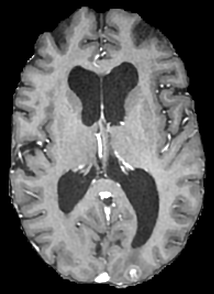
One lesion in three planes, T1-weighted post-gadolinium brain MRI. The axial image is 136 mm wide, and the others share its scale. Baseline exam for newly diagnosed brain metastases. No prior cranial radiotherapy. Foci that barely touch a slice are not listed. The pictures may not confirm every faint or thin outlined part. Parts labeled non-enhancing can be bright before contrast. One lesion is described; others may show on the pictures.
Axial: 13 × 13 mm.
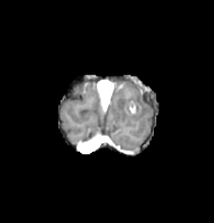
Coronal: 13 × 12 mm, faint.
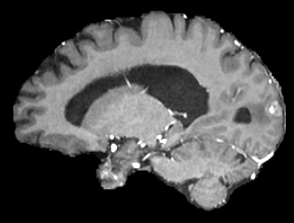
Sagittal: 14 × 12 mm.
There is an enhancing metastasis in the left occipital lobe. It measures 13 × 13 mm in the axial plane and 10 mm in total height, with a volume of 0.75 mL.